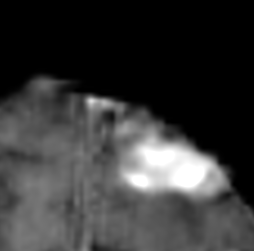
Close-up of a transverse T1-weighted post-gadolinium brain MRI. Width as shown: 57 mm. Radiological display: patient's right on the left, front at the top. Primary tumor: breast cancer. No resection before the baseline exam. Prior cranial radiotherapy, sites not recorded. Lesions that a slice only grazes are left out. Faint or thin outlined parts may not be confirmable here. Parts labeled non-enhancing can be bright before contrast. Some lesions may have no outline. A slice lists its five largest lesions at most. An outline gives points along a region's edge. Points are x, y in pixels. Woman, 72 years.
Findings: An enhancing metastasis, 29 × 16 mm, lies in the left frontal lobe. Location in the picture: outline (137, 114) (157, 124) (161, 133) (195, 146) (226, 168) (231, 182) (227, 192) (207, 199) (177, 193) (144, 196) (120, 184) (115, 168) (127, 140) (115, 136) (114, 127).
Impression: Enhancing metastasis in the left frontal lobe.